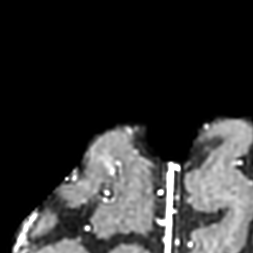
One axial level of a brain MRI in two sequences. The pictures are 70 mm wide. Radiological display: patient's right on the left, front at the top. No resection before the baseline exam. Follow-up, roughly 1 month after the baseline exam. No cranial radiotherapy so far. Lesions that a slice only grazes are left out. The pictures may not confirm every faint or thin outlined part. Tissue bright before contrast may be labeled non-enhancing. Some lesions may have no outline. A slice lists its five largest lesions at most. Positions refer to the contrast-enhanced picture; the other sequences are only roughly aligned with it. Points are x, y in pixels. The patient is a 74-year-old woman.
Contrast-enhanced T1-weighted image.
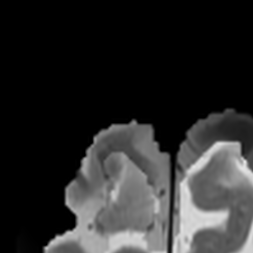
T2-weighted image.
Findings: A lesion, 10 × 7 mm, lies in the right frontal lobe. It has a part labeled non-enhancing. Position: (107, 160).
Impression: Lesion in the right frontal lobe.